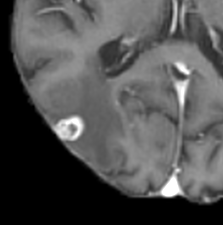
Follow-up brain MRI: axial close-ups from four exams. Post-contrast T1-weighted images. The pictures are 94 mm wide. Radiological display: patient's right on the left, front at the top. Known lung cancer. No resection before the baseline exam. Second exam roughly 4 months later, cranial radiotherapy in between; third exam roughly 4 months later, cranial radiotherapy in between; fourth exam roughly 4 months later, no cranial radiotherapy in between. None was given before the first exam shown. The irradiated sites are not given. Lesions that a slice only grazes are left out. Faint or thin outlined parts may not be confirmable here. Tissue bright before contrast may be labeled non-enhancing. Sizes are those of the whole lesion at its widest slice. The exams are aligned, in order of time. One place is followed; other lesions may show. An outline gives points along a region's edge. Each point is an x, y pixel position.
First exam: 14 × 13 mm, 1.0 mL, outline (72, 114) (79, 114) (84, 119) (85, 132) (77, 141) (62, 141) (55, 135) (51, 125) (58, 119) (65, 119).
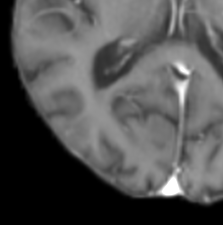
Second exam: no lesion outlined at this place.
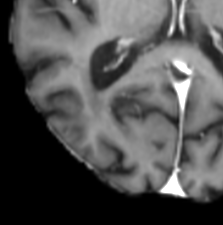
Third exam: no lesion outlined at this place.
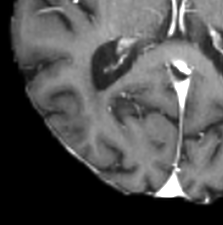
Fourth exam: no lesion outlined at this place.
Target: a lesion in the right parieto-occipital region. On the second exam, it is not outlined any more (14 mm before). On the third exam, it still has no outline. On the fourth exam, it still has no outline.